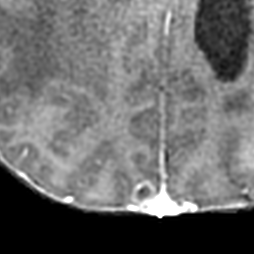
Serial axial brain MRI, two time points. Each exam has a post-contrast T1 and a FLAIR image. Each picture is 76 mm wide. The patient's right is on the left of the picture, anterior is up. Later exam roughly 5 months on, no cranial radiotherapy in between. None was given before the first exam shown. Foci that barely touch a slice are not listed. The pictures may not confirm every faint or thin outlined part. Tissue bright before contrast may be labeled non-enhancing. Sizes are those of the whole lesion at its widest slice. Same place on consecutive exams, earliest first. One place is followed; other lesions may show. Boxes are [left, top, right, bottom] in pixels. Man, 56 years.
First exam: 8 × 7 mm, 0.23 mL, box [131, 180, 157, 204].
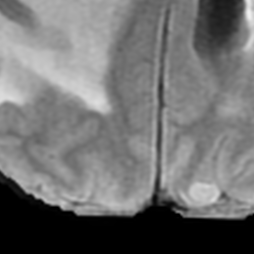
First exam, FLAIR image.
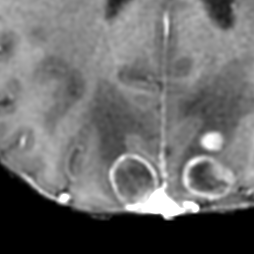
Second exam: 24 × 16 mm, 3.4 mL, box [107, 150, 159, 211].
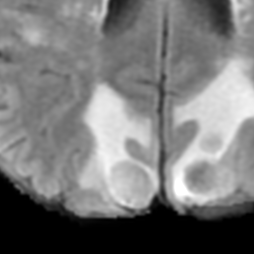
Second exam, FLAIR: edema 39 × 26 mm at this level, 8.9 mL in all.
{"lesion": "metastasis in the right parieto-occipital region", "second exam": "is larger: 24 mm, previously 8 mm (volume 0.23 to 3.4 mL)", "edema": "increased, 0.31 to 8.9 mL"}